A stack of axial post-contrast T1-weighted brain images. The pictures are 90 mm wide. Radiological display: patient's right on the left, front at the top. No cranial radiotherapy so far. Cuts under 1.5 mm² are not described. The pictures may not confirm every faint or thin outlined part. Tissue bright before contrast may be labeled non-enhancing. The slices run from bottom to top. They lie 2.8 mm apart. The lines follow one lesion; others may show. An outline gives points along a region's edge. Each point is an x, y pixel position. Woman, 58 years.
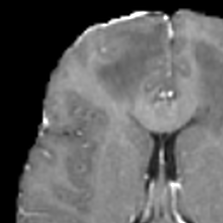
Slice 1: the lesion has no outline here.
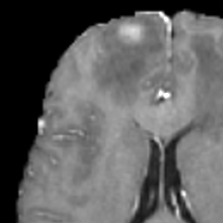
Slice 2: 12 × 11 mm, outline 124,20 139,20 146,27 146,36 142,43 129,45 118,38 118,24.
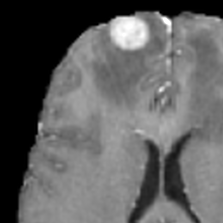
Slice 3: 18 × 15 mm, outline 116,17 146,20 149,38 145,48 123,50 111,41 111,20.
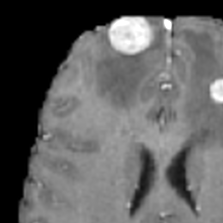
Slice 4: 19 × 17 mm, outline 123,17 145,17 152,24 154,38 147,50 125,55 112,47 109,26.
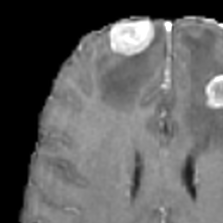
Slice 5: 20 × 16 mm, outline 123,18 154,22 155,41 147,50 132,57 111,50 108,31.
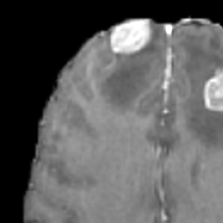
Slice 6: 20 × 15 mm, outline 130,19 149,19 149,27 153,31 149,43 144,49 130,52 128,55 123,52 113,52 111,50 112,27.
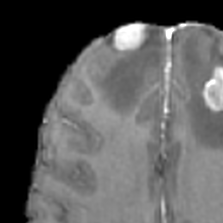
Slice 7: 15 × 11 mm, outline 128,24 144,25 146,40 135,50 118,50 111,34.
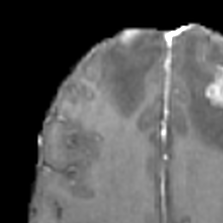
Slice 8: 9 × 7 mm, outline 125,29 136,29 139,31 133,45 122,45 118,41 118,36.
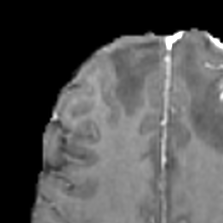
Slice 9: the lesion has no outline here.
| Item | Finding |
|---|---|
| Lesion | enhancing metastasis in the right frontal lobe |
| Size | 20 × 16 mm axial, 19 mm high, 2.9 mL |